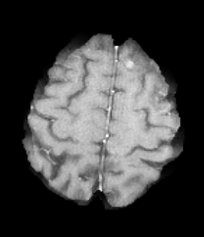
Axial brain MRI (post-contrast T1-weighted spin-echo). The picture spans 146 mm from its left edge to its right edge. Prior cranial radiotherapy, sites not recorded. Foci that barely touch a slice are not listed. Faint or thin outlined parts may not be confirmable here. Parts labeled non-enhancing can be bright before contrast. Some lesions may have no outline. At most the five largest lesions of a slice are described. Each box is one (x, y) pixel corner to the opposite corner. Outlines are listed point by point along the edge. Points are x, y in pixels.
{"lesion 1": "enhancing lesion in the left frontal lobe, 13 × 8 mm; outline 127,59 133,59 137,62 139,62 141,64 140,69 128,69 124,65 124,60", "lesion 2": "lesion in the left frontal lobe, 4 mm, faint; box (154, 95) to (159, 100)", "lesion 3": "enhancing lesion in the left frontal lobe, 10 × 5 mm in two parts; parts at box (164, 108) to (167, 109) and box (167, 102) to (173, 108)"}